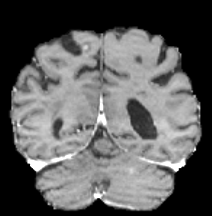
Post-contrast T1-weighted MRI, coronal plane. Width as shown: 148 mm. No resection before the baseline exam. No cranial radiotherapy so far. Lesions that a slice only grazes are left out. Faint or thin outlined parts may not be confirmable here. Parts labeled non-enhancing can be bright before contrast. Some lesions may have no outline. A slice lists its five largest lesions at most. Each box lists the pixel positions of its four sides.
There is a faint lesion in the right frontoparietal region, measuring 5 × 4 mm. In the picture: box left=82, top=45, right=88, bottom=50.